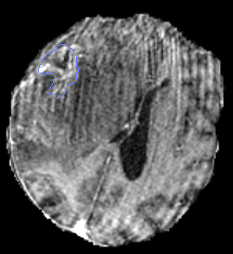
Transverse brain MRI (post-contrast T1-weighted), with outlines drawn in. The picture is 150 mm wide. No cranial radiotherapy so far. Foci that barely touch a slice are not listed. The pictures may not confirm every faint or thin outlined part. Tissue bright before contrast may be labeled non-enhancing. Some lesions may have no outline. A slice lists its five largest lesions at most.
Blue: surgical cavity.
Postoperative cavity in the right cerebral hemisphere, 35 × 25 mm.